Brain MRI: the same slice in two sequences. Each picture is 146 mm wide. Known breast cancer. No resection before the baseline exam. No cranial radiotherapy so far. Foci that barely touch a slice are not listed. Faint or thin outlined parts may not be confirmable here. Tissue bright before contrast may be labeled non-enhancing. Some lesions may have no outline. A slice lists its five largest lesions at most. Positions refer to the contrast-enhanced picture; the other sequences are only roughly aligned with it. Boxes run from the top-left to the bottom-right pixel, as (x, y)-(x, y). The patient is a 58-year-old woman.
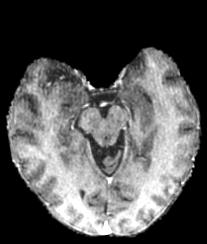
Post-contrast T1-weighted image.
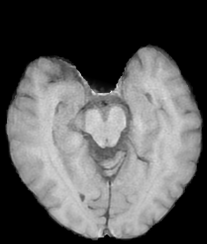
Pre-contrast T1-weighted image.
Findings: An enhancing lesion, 6 × 5 mm, lies in the left occipital lobe. Position: box (168, 188)-(174, 195).
Impression: Enhancing lesion in the left occipital lobe.